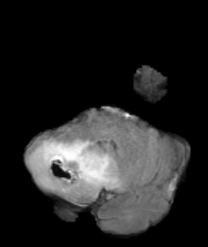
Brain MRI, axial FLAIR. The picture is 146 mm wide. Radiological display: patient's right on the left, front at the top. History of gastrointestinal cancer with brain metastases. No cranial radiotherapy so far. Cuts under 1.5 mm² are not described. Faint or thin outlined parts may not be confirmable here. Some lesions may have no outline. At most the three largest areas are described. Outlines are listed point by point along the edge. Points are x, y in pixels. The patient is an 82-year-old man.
The surgical cavity in the right cerebellar hemisphere is bordered by 70 × 42 mm of bright signal, edema or treatment change. Extent of the bright signal: outline (46, 139) (65, 142) (89, 140) (93, 143) (92, 149) (93, 147) (114, 158) (123, 187) (104, 188) (97, 196) (78, 196) (60, 193) (41, 183) (30, 170) (28, 156), with a gap at outline (54, 159) (59, 159) (65, 167) (69, 167) (73, 171) (74, 175) (77, 177) (77, 183) (73, 187) (67, 187) (62, 183) (54, 182) (54, 177) (51, 175) (51, 161).